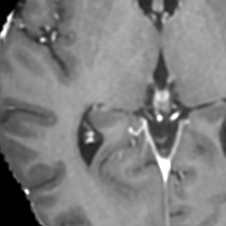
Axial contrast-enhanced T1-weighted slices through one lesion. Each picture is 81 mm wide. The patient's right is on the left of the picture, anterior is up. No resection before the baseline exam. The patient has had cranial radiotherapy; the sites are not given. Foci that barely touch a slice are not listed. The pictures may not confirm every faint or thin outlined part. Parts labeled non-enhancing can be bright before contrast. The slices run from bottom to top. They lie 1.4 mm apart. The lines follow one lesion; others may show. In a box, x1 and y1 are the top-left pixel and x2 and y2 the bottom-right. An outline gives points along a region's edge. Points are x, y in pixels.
Slice 1: the lesion has no outline here.
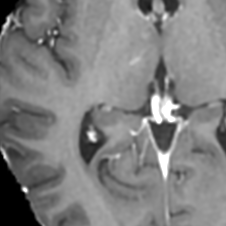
Slice 2: 4 mm, faint, box x1=132 y1=56 x2=141 y2=64.
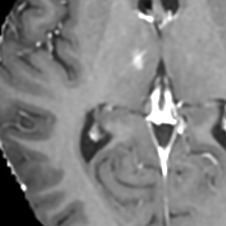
Slice 3: 8 × 6 mm, outline 134,50 145,51 145,63 141,71 135,70 131,64 131,54.
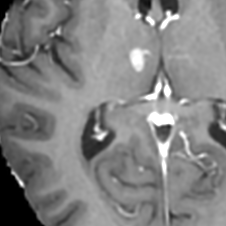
Slice 4: 10 × 7 mm, outline 134,46 147,51 147,63 141,74 132,68 127,56.
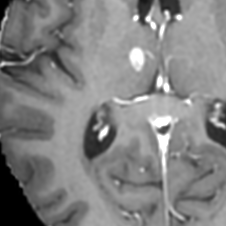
Slice 5: 10 × 7 mm, outline 134,46 141,46 148,59 139,74 127,61 127,54.
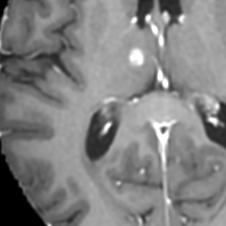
Slice 6: 9 × 7 mm, outline 134,46 141,48 145,54 145,63 139,70 133,69 127,61 127,54.
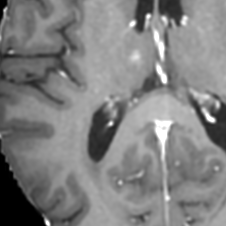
Slice 7: 6 × 6 mm, faint, outline 132,50 141,50 143,54 142,64 128,62 127,58.
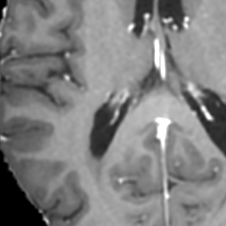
Slice 8: the lesion has no outline here.
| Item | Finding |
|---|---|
| Lesion | enhancing nodule in the right deep gray matter |
| Size | 10 × 7 mm axial, 8 mm high, 0.27 mL |